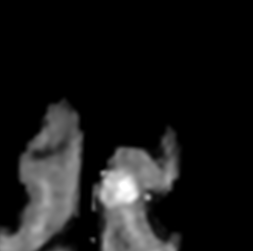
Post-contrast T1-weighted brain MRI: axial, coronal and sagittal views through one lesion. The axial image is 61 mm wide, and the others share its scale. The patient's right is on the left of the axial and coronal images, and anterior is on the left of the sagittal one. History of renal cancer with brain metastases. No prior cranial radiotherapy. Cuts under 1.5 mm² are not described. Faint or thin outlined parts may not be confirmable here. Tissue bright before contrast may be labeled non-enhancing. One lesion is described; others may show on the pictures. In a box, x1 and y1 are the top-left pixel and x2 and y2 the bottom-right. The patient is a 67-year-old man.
Axial: 10 × 9 mm, box x1=101 y1=170 x2=139 y2=206.
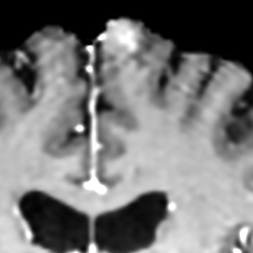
Coronal: 10 × 9 mm, box x1=101 y1=19 x2=139 y2=54.
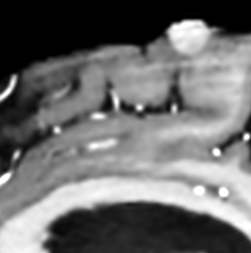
Sagittal: 10 × 8 mm, box x1=167 y1=19 x2=207 y2=51.
Findings: The images show an enhancing metastasis in the left frontal region. Overall size: 10 × 9 mm axially, 8 mm craniocaudally; volume 0.35 mL.